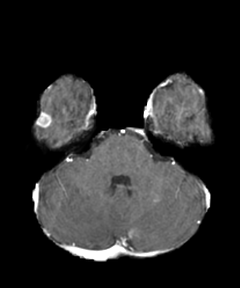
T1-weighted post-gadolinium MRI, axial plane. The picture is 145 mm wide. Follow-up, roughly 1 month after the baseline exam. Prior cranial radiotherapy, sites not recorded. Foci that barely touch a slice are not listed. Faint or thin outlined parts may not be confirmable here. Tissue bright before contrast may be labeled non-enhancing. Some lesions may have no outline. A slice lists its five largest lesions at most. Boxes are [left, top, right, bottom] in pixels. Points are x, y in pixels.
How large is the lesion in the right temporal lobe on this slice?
About 11 × 11 mm.
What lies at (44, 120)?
There is a metastasis in the right temporal lobe, measuring 11 × 11 mm.
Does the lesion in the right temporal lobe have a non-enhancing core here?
No non-enhancing core is outlined in it.